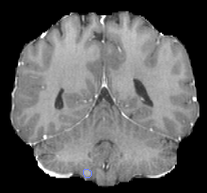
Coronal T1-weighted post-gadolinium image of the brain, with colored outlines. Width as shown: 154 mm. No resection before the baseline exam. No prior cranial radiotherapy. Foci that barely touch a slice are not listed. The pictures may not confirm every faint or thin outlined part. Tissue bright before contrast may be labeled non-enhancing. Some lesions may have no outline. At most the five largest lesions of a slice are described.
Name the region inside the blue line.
In the right cerebellar hemisphere there is an enhancing nodule, 7 × 6 mm.